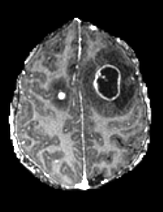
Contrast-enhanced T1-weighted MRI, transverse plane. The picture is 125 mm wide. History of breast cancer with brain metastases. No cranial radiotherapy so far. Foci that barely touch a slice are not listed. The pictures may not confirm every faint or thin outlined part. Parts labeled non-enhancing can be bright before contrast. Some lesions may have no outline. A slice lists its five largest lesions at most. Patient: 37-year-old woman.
- This slice shows three metastases.
- An enhancing lesion in the right parietal lobe measures 2 mm.
- In the right frontal lobe there is an enhancing lesion, 9 × 9 mm.
- A ring-enhancing lesion, 29 × 24 mm, lies in the left frontal lobe. A rim of enhancement surrounds a non-enhancing core.